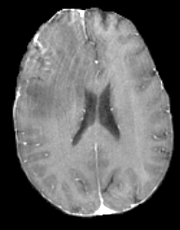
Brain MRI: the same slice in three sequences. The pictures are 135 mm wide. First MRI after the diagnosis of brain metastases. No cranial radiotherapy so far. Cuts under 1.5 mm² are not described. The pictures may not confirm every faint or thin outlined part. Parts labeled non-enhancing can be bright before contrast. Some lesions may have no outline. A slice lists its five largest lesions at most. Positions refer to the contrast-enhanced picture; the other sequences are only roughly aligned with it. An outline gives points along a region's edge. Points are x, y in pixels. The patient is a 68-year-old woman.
Post-contrast T1-weighted image.
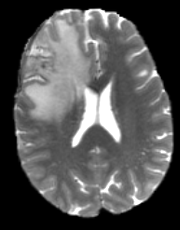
T2-weighted image.
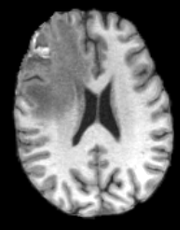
Pre-contrast T1-weighted image.
- A resection cavity of 18 × 11 mm lies in the right frontal lobe. T2/FLAIR-bright signal of 81 × 52 mm, edema or treatment change, borders it. Position: outline 36,44 41,47 52,48 53,53 49,60 41,59 40,57 31,57 30,47 33,45 35,46.
- In the right frontal lobe there is enhancement along the surgical cavity, 7 × 3 mm. It lies within the bright signal around the cavity. Position: outline 36,40 39,40 40,42 43,44 43,47 39,47 36,44.